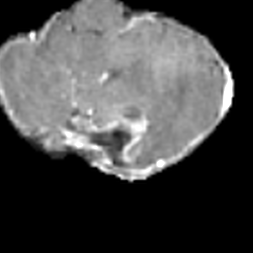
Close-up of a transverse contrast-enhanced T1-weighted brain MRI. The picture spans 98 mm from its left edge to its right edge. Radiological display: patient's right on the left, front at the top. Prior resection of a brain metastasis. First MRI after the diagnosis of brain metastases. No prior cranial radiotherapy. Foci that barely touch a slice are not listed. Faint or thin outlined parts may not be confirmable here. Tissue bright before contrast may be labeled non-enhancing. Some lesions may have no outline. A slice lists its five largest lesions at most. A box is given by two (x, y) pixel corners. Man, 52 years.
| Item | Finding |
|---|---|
| Cavity | in the left cerebellar hemisphere, 33 × 15 mm; box (73, 117)-(157, 153) |
| Lesion 1 | enhancement along the surgical cavity in the left cerebellar hemisphere, 8 × 7 mm; box (132, 113)-(149, 133) |